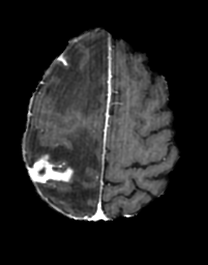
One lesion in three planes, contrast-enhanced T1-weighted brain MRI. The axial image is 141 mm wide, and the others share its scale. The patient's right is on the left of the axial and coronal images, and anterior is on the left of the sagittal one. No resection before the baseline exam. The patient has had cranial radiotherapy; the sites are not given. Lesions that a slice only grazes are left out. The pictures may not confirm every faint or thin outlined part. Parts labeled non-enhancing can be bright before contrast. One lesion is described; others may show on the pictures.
Axial: 30 × 20 mm.
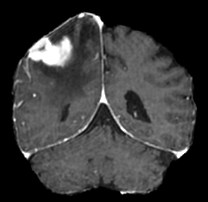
Coronal: 32 × 22 mm.
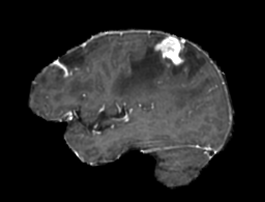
Sagittal: 23 × 17 mm.
The images show an enhancing mass in the right parietal lobe. It measures 30 × 20 mm in the axial plane and 22 mm in total height, with a volume of 5.3 mL.